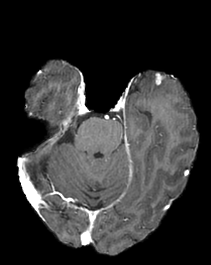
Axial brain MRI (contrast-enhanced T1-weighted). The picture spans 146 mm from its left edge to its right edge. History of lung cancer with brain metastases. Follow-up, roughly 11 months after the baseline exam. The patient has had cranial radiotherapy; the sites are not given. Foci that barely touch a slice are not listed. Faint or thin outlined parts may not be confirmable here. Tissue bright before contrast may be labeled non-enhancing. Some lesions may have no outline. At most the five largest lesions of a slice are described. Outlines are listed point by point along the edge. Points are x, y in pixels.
- There is an enhancing metastasis in the left temporal lobe, measuring 9 × 8 mm. Position: outline 155,73 160,73 165,77 160,85 155,84.